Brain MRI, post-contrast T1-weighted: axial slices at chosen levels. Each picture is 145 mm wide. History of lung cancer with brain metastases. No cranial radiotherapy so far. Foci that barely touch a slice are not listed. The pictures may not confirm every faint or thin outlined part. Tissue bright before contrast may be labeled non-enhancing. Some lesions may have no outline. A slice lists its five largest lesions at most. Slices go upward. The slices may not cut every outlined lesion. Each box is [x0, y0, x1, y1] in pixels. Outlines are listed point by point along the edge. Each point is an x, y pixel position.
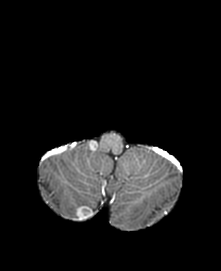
Slice 1: Metastasis in the right cerebellar hemisphere, 12 × 10 mm, (84, 212); enhancing nodule in the right posterior fossa, 8 × 7 mm, (93, 145).
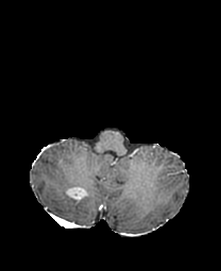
Slice 2: Enhancing lesion in the right cerebellar hemisphere, 15 × 10 mm, (77, 193).
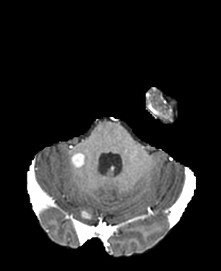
Slice 3: Metastasis in the right cerebellar hemisphere, 10 × 10 mm, (78, 159); enhancing nodule near the tentorium on the right, 9 × 7 mm, (85, 214).
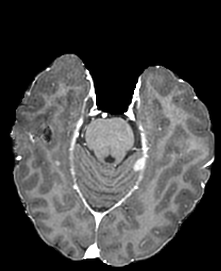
Slice 4: Metastasis in the right temporal lobe, 3 mm, (57, 162); enhancing metastasis near the tentorium on the left, 11 × 7 mm, (141, 162).
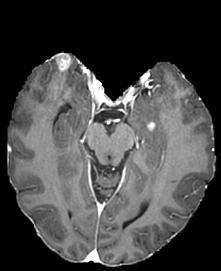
Slice 5: Metastasis in the right frontotemporal region, 13 × 11 mm, (63, 61); metastasis in the left cerebral hemisphere, 7 × 5 mm, (151, 126).
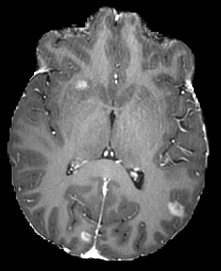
Slice 6: Enhancing nodule in the right deep gray matter, 9 × 8 mm, (82, 84); enhancing metastasis in the right parieto-occipital region, 9 × 7 mm, (85, 236); poorly enhancing lesion in the paramedian parietal region, 3 mm, (100, 198); enhancing lesion in the left parietal lobe, 14 × 10 mm, (176, 209).
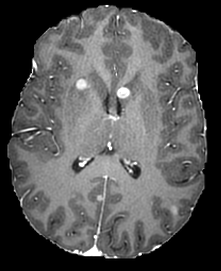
Slice 7: Lesion in the right cerebral hemisphere, 2 mm, (43, 133); enhancing metastasis in the right deep gray matter, 10 × 8 mm, (81, 84); enhancing metastasis in the paramedian parietal region, 5 × 5 mm, (100, 198); enhancing nodule in the left cerebral hemisphere, 10 × 9 mm, (123, 92); metastatic lesion in the left parietal lobe, 8 × 5 mm, (175, 210).
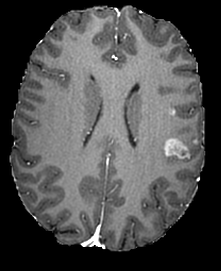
Slice 8: Enhancing metastasis in the left frontoparietal region, 19 × 15 mm, (175, 147); enhancing nodule in the left frontal lobe, 5 × 5 mm, (172, 111); enhancing metastasis in the left frontoparietal region, 5 mm, (195, 141).
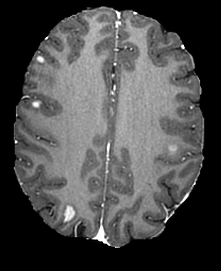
Slice 9: Metastasis in the right frontal lobe, 7 × 6 mm, (36, 104); metastasis in the right frontal lobe, 6 × 5 mm, (39, 58); enhancing metastasis in the right parietal lobe, 12 × 8 mm, (69, 213); metastasis in the left frontoparietal region, 8 × 7 mm, (173, 149).
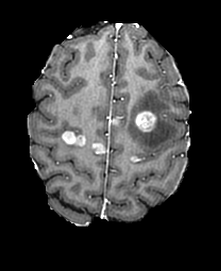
Slice 10: Metastasis in the right frontal lobe, 17 × 10 mm, (70, 138); metastasis in the right frontal lobe, 11 × 9 mm, (99, 148); metastasis in the left frontal lobe, 6 × 4 mm, (116, 120); metastasis in the left frontal lobe, 6 × 5 mm, (134, 159); enhancing metastasis in the left frontal lobe, 14 × 14 mm, (145, 121).
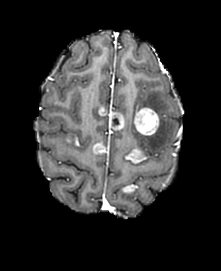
Slice 11: Metastasis in the right frontal lobe, 10 × 9 mm, (99, 148); enhancing metastasis in the left frontal lobe, 13 × 11 mm, (118, 122); metastatic lesion in the left frontoparietal region, 11 × 6 mm, (128, 189); metastatic lesion in the left frontal lobe, 14 × 11 mm, (136, 156); enhancing lesion in the left frontal lobe, 20 × 17 mm, (146, 121) (seven outlined lesions in all).
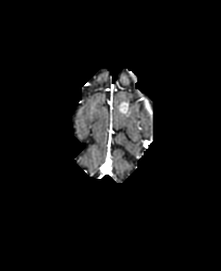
Slice 12: Enhancing metastasis in the left frontal lobe, 9 × 7 mm, (124, 106).
- Outlined metastases on these slices: 29.
- The largest by volume, 20 × 17 mm, is in the left frontal lobe.